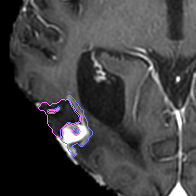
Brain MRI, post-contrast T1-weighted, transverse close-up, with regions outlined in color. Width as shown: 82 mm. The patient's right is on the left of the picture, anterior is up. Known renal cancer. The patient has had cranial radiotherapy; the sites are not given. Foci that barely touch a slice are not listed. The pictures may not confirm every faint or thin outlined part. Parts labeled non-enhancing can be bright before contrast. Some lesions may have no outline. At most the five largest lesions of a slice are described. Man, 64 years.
Blue: tumor; magenta: surgical cavity.
There is a surgical cavity in the right cerebral hemisphere, 18 × 16 mm on this slice. Enhancing tissue at the cavity margin, 25 × 18 mm in two parts, lies in the right cerebral hemisphere.